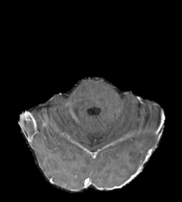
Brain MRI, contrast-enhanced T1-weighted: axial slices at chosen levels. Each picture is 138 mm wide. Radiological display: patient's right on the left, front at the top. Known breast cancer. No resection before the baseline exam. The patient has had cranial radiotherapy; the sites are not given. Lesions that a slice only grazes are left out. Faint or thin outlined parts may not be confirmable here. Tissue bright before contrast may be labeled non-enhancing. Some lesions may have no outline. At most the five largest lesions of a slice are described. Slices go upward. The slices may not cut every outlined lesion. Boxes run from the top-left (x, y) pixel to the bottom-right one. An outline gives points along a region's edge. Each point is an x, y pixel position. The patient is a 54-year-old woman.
Slice 1: Sheet-like enhancing lesion over the left cerebral hemisphere, 66 mm from end to end in two parts.
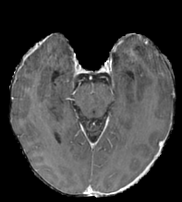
Slice 2: Sheet-like enhancing lesion over the right cerebral hemisphere, 49 mm from end to end in two parts; thin, surface-based enhancing metastasis over the left cerebral hemisphere, 79 mm long and up to 4 mm thick.
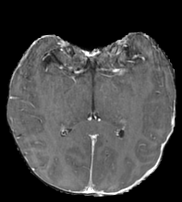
Slice 3: Plaque-like enhancing deposit over the right cerebral hemisphere, 121 mm from end to end in three parts; thin, surface-based enhancing metastasis over the paramedian frontal region, 14 mm long and up to 4 mm thick; plaque-like enhancing deposit over the left cerebral hemisphere, 91 mm long and up to 4 mm thick.
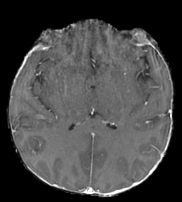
Slice 4: Sheet-like enhancing lesion over the right cerebral hemisphere, 117 mm from end to end in three parts; sheet-like enhancing lesion over the left cerebral hemisphere, 119 mm from end to end in two parts.
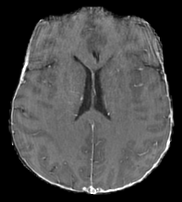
Slice 5: Plaque-like enhancing deposit over the right cerebral hemisphere, 134 mm long and up to 4 mm thick; thin, surface-based enhancing metastasis over the left cerebral hemisphere, 114 mm long and up to 3 mm thick.
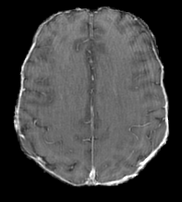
Slice 6: Plaque-like enhancing deposit over the right cerebral hemisphere, 134 mm from end to end in two parts; sheet-like enhancing lesion over the left cerebral hemisphere, 114 mm long and up to 5 mm thick.
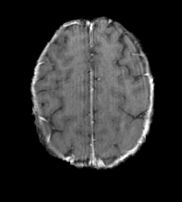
Slice 7: Plaque-like enhancing deposit over the right cerebral hemisphere, 112 mm from end to end in two parts; sheet-like enhancing lesion over the left cerebral hemisphere, 93 mm long and up to 5 mm thick.
The exam shows three outlined metastases, 49 mL in all. The largest by volume, 119 × 38 mm, is over the left cerebral hemisphere.